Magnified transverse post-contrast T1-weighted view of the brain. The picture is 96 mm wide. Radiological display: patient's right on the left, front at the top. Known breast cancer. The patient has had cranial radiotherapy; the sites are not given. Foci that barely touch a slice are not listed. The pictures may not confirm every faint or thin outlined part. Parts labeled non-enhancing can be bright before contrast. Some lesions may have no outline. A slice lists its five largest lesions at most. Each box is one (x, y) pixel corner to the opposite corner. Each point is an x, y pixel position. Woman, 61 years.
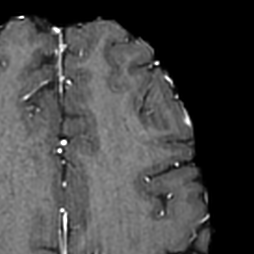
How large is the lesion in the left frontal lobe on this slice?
About 8 × 3 mm.
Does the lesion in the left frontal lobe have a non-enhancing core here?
No non-enhancing core is outlined in it.